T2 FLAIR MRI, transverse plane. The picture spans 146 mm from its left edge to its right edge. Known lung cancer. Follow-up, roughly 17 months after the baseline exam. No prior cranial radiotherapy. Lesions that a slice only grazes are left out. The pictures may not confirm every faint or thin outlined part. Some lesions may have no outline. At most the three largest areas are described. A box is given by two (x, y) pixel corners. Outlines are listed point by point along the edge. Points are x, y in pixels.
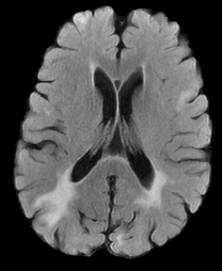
- Bright signal of 36 × 24 mm, in keeping with edema, lies around a 14 × 12 mm lesion in the right temporoparietal region. Extent of the bright signal: outline (64, 174) (68, 175) (69, 180) (73, 184) (76, 195) (68, 205) (68, 214) (63, 217) (55, 226) (49, 227) (40, 219) (40, 214) (41, 213) (49, 216) (53, 214) (58, 207) (57, 204) (49, 198) (45, 198) (40, 202) (40, 209) (35, 209) (33, 205) (35, 199) (39, 195) (48, 193) (53, 190) (56, 187) (60, 177).
- Confluent edema of 10 × 9 mm surrounds two lesions, the largest 6 × 5 mm in the right frontal lobe. Extent of the bright signal: box (73, 14)-(89, 28).
- An area of bright signal 10 × 6 mm across, in keeping with edema, touches no outlined lesion on this slice. Extent of the bright signal: box (179, 92)-(190, 103).